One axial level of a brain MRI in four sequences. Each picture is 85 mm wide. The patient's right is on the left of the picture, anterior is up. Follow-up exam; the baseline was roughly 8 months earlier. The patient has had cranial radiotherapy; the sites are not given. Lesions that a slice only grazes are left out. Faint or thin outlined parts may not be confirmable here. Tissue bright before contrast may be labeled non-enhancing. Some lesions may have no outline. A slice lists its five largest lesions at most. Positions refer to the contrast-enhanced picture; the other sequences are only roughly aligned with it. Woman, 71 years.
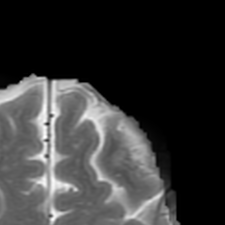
T2-weighted image.
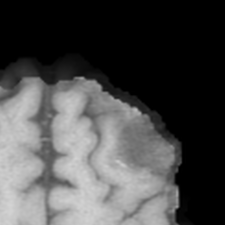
Pre-contrast T1-weighted image.
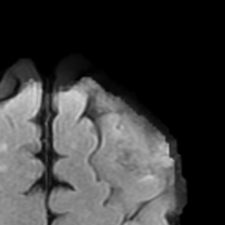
FLAIR image.
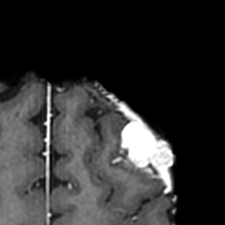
T1-weighted post-gadolinium image.
- An enhancing mass, 44 × 21 mm, lies in the left frontal lobe. It is partly non-enhancing.